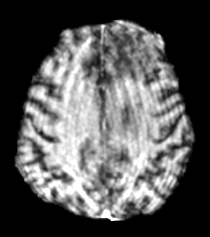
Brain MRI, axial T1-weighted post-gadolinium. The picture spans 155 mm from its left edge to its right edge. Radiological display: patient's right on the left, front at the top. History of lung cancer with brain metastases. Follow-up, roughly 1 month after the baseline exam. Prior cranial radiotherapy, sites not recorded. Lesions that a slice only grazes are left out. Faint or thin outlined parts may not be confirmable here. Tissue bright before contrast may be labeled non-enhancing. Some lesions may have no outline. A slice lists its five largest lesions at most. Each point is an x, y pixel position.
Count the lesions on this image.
One: 31 mm from end to end in two parts over the left frontal region.
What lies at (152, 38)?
Over the left frontal region there is a plaque-like enhancing deposit, 31 mm from end to end in two parts.